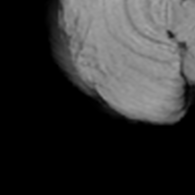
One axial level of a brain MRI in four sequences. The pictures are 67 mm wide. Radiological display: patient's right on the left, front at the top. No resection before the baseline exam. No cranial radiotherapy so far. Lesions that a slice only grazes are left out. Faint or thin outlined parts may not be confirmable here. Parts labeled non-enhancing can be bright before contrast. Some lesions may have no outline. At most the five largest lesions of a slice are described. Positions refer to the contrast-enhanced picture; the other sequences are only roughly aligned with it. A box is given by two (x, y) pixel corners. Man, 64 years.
T2 FLAIR image.
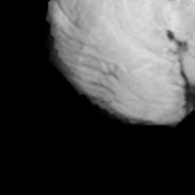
Pre-contrast T1-weighted image.
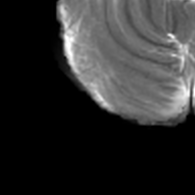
T2-weighted image.
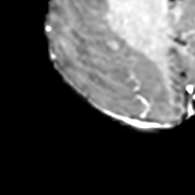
Contrast-enhanced T1-weighted image.
A poorly enhancing lesion, 5 × 4 mm, lies in the right cerebellar hemisphere. No surrounding edema is seen on this slice. In the picture: box (107, 40)-(119, 50).